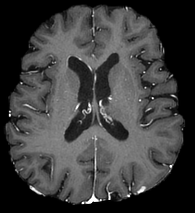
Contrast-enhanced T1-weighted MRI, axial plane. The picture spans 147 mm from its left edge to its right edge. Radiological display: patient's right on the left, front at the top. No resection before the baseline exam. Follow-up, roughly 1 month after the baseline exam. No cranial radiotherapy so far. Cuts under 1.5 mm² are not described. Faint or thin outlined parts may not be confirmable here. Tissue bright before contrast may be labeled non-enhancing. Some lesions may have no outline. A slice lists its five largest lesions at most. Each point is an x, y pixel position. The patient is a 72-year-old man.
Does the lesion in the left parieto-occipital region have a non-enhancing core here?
No non-enhancing core is outlined in it.
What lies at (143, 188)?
In the left parieto-occipital region there is an enhancing metastasis, 8 × 4 mm.
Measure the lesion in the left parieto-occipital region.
About 8 × 4 mm.